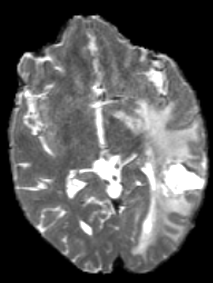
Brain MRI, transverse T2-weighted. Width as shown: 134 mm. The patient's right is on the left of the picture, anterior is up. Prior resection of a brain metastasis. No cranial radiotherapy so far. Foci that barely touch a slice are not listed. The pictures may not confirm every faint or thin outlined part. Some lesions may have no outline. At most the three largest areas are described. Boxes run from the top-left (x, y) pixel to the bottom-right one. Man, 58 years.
Bright signal of 102 × 56 mm borders the surgical cavity in the left temporal lobe. Extent of the bright signal: box (116, 98) to (205, 260).